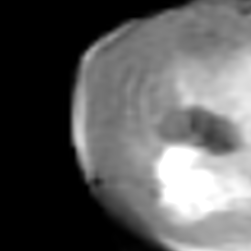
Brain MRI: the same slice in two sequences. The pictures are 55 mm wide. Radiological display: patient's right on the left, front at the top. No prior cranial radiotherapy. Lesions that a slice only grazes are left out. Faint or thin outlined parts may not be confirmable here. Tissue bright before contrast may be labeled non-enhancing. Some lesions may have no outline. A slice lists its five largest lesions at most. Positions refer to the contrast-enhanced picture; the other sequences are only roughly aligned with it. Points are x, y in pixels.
FLAIR image.
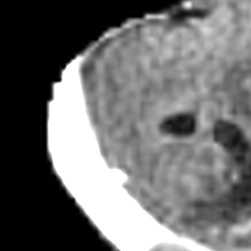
Contrast-enhanced T1-weighted image.
- Postoperative cavity in the right cerebellar hemisphere, 34 × 24 mm. T2/FLAIR-bright signal of 28 × 25 mm, edema or treatment change, borders it. Position: (184, 197).
- Enhancement along the surgical cavity, 6 × 3 mm, lies in the right cerebellar hemisphere. It barely stands out from the surrounding brain here. The bright signal around the cavity reaches it. Location in the picture: (156, 130).
- Enhancement along the surgical cavity in the right cerebellar hemisphere measures 34 × 13 mm in three parts in the part shown. It touches the same patch of bright signal. In the picture: parts at (181, 105) and (228, 117) and (237, 227).
- There is enhancing tissue at the cavity margin in the right cerebellar hemisphere, measuring 2 mm. It barely stands out from the surrounding brain here. Bright T2/FLAIR signal (edema or treatment change) of 6 × 3 mm surrounds it. Position: (188, 139).
- Enhancement along the surgical cavity, 16 × 6 mm in two parts, lies in the right cerebellar hemisphere. Its enhancement is faint at this level. It lies within the bright signal around the cavity. Location in the picture: parts at (205, 126) and (223, 159).